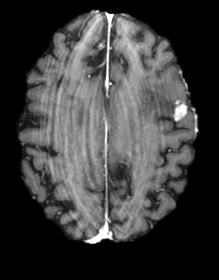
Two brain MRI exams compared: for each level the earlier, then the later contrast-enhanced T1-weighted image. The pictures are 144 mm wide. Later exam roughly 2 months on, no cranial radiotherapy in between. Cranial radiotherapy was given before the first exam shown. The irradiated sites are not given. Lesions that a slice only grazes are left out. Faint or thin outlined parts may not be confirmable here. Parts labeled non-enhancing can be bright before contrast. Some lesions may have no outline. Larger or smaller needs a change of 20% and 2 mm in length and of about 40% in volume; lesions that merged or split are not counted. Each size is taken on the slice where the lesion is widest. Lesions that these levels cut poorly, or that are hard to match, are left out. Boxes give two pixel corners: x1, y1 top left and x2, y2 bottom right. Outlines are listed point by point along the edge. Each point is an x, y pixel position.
Level 1, earlier: lesion over the left frontal region, 46 mm, parts at box x1=173 y1=99 x2=187 y2=121 and outline 178,69 182,70 182,76 186,79 186,81 188,84 188,91 190,92 190,95 186,93 186,88 181,80 180,73 and box x1=192 y1=107 x2=197 y2=136.
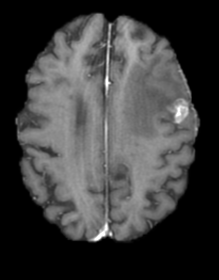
Level 1, later: the lesion over the left frontal region measures 48 mm, previously 46 mm (volume 3.0 to 3.7 mL), parts at box x1=167 y1=98 x2=190 y2=124 and outline 178,66 180,66 180,71 181,73 186,79 186,82 188,85 188,89 189,90 189,92 191,94 191,97 192,99 190,99 190,97 188,96 188,92 186,89 186,85 183,82 183,80 181,79 180,77 180,74 179,73 and outline 193,109 200,121 200,126 197,130 197,136 195,136 195,116.
Findings: Outlined metastases on the whole exam: one earlier, one now. Their volume is 3.7 mL, previously 3.0 mL.